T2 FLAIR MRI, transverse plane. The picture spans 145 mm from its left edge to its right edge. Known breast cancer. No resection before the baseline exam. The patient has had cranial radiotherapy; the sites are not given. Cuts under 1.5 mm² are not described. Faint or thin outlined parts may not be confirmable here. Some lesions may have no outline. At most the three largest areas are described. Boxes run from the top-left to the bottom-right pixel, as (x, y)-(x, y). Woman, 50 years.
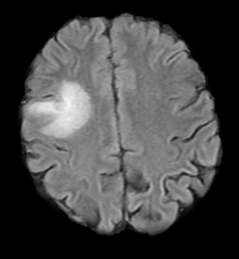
Confluent edema of 39 × 34 mm surrounds three lesions, the largest 8 × 4 mm in the right frontal lobe. Extent of the bright signal: box (28, 81)-(91, 137).